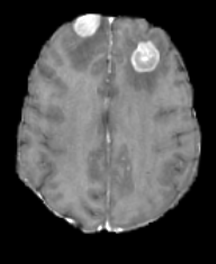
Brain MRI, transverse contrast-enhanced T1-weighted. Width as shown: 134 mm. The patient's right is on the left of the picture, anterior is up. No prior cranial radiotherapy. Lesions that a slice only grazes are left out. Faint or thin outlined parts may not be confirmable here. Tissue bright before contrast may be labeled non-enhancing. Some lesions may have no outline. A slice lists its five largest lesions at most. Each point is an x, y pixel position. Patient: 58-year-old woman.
This slice shows two metastases. A metastasis in the right frontal lobe measures 19 × 15 mm. Position: (85, 26). An enhancing lesion, 22 × 18 mm, lies in the left frontal lobe. In the picture: (145, 57).